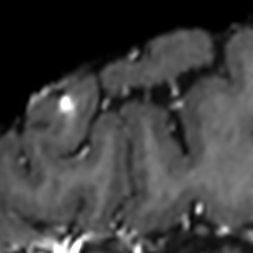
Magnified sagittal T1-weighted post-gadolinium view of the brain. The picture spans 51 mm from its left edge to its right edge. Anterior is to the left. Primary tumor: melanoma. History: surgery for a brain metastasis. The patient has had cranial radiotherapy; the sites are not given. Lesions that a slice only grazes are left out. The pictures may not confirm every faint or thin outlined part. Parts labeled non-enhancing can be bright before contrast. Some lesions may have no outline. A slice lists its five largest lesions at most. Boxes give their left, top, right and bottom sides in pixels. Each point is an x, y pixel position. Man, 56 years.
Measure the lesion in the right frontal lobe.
About 5 × 4 mm.
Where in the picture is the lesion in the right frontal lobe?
Box left=57, top=95, right=75, bottom=120.